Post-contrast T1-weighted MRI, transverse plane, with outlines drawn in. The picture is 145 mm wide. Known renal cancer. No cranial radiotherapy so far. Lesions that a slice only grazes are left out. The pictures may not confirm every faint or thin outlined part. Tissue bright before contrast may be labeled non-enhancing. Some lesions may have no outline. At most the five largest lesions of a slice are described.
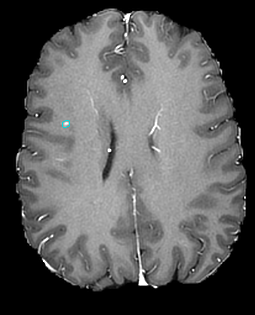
Cyan: tumor.
Findings: A metastasis in the right frontal lobe measures 5 mm.